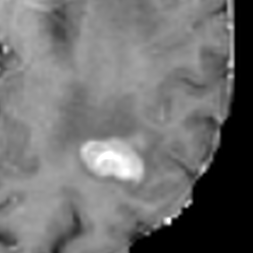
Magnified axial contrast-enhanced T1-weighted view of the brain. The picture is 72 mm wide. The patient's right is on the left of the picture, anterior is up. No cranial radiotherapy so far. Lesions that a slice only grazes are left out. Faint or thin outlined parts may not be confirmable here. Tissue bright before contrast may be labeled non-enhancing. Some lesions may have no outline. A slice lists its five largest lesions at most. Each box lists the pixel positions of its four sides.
{"lesion 1": "enhancing metastasis in the left parietal lobe, 20 × 16 mm; box left=80, top=134, right=147, bottom=183"}